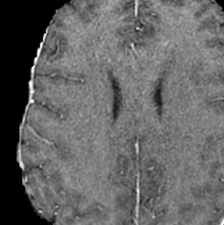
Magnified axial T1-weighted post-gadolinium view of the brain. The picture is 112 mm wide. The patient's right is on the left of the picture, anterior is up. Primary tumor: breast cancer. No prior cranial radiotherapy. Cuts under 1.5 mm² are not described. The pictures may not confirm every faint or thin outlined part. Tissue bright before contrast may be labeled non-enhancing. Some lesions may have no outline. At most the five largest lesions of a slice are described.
A plaque-like enhancing deposit, 77 mm from end to end in three parts, lies over the right frontotemporal region. A plaque-like enhancing deposit over the left cerebral hemisphere measures 3 mm in the part shown.